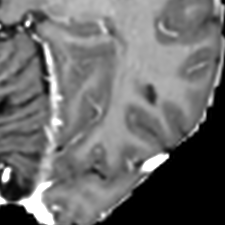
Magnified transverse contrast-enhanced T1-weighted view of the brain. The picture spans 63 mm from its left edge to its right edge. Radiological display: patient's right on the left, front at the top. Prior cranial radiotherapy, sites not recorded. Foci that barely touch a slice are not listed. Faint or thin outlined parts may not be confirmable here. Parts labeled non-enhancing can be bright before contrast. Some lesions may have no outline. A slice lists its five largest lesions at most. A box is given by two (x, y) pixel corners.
{"cavity": "in the left temporal lobe, 7 × 4 mm; box (144, 84)-(159, 106)"}